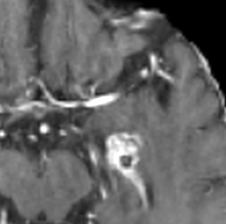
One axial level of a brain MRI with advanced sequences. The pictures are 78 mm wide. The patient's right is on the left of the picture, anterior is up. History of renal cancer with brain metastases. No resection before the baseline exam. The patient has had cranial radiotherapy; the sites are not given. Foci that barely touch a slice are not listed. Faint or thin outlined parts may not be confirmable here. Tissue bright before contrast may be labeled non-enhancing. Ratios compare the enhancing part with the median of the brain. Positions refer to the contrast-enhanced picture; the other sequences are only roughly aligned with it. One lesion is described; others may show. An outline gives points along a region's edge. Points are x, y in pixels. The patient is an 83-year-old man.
Contrast-enhanced T1-weighted image.
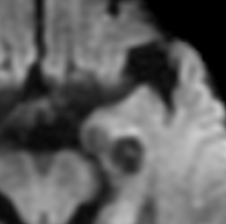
Diffusion-weighted image.
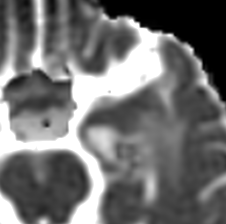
ADC map.
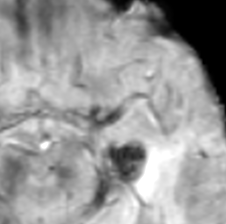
Susceptibility-weighted image.
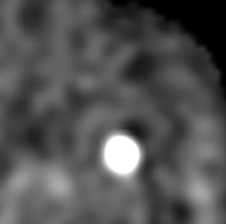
Arterial spin labeling perfusion image.
An enhancing metastasis, 17 × 15 mm, lies in the left cerebral hemisphere. A small part of it does not enhance. In the picture: outline (117, 133) (130, 133) (142, 139) (137, 176) (120, 176) (105, 161) (105, 138). The ADC of the enhancing part is about 1.4 times that of brain. The ASL signal of the enhancing part is about 5.2 times that of brain.